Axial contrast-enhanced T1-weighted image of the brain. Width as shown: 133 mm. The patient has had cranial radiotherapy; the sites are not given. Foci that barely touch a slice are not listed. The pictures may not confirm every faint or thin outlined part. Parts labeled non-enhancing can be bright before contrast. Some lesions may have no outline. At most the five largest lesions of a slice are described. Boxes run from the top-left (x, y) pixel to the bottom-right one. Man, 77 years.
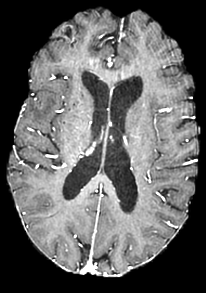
- Two metastases lie at this level.
- In the right frontal lobe there is a ring-enhancing lesion, 14 × 10 mm. It is ring-enhancing. Position: box (60, 25) to (75, 43).
- In the left parieto-occipital region there is an enhancing metastasis, 3 mm. In the picture: box (130, 245) to (132, 250).